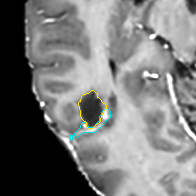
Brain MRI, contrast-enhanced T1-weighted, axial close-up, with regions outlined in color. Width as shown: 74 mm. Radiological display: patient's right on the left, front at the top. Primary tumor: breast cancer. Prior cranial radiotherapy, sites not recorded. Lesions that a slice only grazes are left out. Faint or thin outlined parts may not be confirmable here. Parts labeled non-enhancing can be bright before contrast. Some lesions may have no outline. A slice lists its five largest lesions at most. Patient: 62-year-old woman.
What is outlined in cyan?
There is enhancing tissue at the cavity margin in the right temporal lobe, measuring 16 mm long and up to 3 mm thick.
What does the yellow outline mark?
Postoperative cavity in the right temporal lobe, 14 × 10 mm.